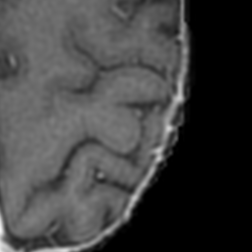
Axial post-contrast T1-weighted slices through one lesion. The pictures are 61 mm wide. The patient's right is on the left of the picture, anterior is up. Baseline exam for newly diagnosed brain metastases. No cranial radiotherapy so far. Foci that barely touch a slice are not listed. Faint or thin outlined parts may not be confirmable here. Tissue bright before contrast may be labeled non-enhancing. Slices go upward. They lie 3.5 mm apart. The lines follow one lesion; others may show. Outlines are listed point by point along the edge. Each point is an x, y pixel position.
Slice 1: the lesion has no outline here.
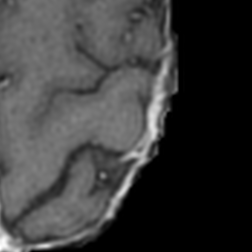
Slice 2: 23 mm long and up to 3 mm thick, outline (163, 60) (169, 63) (170, 72) (164, 79) (164, 98) (155, 118) (158, 134) (145, 152) (143, 137) (149, 129) (149, 104).
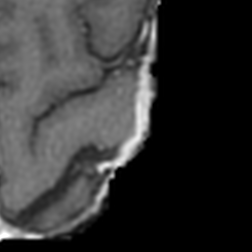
Slice 3: 34 mm long and up to 4 mm thick, outline (150, 37) (155, 38) (155, 61) (149, 68) (149, 86) (154, 98) (149, 108) (149, 131) (132, 152) (129, 162) (112, 173) (109, 164) (135, 130) (138, 72) (149, 48).
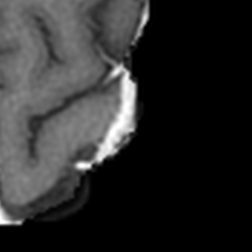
Slice 4: 22 mm long and up to 4 mm thick, outline (120, 74) (128, 74) (135, 84) (132, 131) (123, 135) (105, 158) (96, 158) (94, 155) (123, 103).
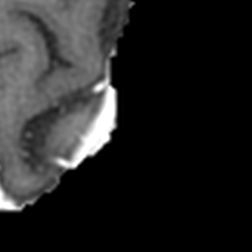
Slice 5: 26 × 7 mm, outline (108, 64) (109, 83) (115, 91) (115, 127) (102, 149) (75, 165) (74, 156) (83, 136) (103, 105).
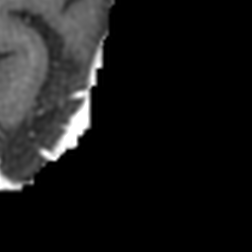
Slice 6: 30 mm from end to end in two parts, parts at outline (84, 100) (89, 102) (89, 127) (77, 138) (76, 149) (67, 150) (57, 160) (50, 161) (48, 153) (59, 142) (68, 127) (68, 119) and outline (99, 48) (103, 49) (103, 65) (95, 71) (95, 82) (89, 87) (88, 71).
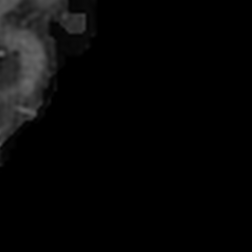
Slice 7: the lesion has no outline here.
- The images show a sheet-like enhancing lesion over the left frontoparietal region.
- It extends over 34 mm in the axial plane and 18 mm in height; volume 1.3 mL.